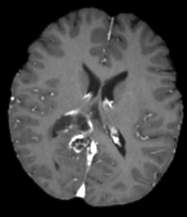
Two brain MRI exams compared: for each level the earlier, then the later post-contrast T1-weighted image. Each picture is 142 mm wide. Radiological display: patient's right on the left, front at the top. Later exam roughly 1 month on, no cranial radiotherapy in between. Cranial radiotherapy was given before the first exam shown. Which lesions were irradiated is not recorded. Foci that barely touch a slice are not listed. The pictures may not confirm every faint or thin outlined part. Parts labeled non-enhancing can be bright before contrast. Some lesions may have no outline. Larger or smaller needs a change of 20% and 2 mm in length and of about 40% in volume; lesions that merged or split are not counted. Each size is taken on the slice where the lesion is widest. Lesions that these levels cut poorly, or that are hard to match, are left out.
Level 1, earlier: enhancing tissue at the cavity margin in the right cerebral hemisphere, 34 mm.
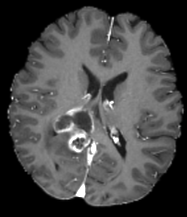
Level 1, later: the enhancement along the surgical cavity in the right cerebral hemisphere has a volume of 8.4 mL, previously 6.4 mL.
- Outlined metastases on the whole exam apart from tissue at the site of surgery: none earlier, none now.
- Their total volume went from 0 to 0 mL.